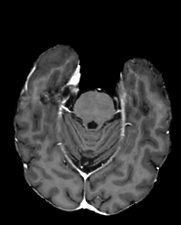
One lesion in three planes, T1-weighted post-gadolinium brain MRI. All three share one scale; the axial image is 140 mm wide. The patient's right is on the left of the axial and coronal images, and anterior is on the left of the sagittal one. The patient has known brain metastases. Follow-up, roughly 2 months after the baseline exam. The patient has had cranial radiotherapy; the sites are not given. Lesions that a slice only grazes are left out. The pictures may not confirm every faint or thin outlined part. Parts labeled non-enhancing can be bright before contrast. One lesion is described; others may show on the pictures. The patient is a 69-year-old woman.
Axial: 22 × 10 mm.
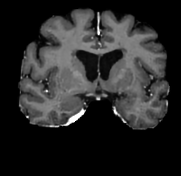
Coronal: 18 mm long and up to 4 mm thick.
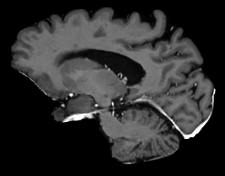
Sagittal: 21 mm long and up to 5 mm thick.
Findings: There is a thin, surface-based enhancing metastasis over the right temporal region. It extends over 22 mm in the axial plane and 15 mm in height; volume 0.72 mL.